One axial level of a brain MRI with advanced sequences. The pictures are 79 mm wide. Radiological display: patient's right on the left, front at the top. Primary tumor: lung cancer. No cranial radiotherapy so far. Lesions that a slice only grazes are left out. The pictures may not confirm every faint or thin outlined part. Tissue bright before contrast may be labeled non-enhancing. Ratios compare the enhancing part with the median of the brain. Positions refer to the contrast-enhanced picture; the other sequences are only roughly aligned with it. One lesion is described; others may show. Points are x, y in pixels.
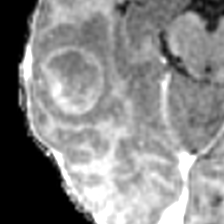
Contrast-enhanced T1-weighted image.
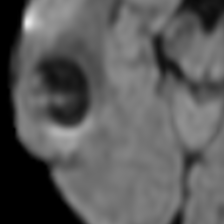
Diffusion-weighted image.
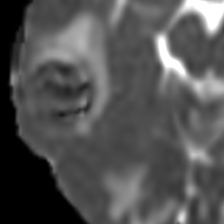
ADC map.
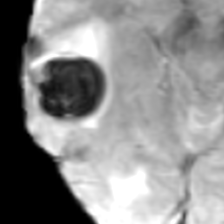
Susceptibility-weighted image.
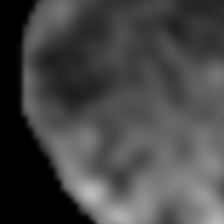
Arterial spin labeling perfusion image.
In the right temporal lobe there is a metastasis, 26 × 22 mm. It has a part labeled non-enhancing. Location in the picture: (72, 79).